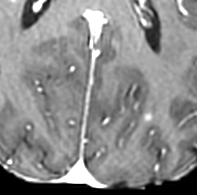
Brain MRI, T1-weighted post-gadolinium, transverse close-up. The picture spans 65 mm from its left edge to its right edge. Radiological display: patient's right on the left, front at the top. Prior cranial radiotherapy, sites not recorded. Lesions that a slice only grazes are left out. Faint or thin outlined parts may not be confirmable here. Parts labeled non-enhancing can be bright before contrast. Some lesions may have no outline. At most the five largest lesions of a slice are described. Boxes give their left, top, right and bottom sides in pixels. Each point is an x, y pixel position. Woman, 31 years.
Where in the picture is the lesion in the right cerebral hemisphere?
Box left=8, top=0, right=16, bottom=4.
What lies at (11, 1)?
In the right cerebral hemisphere there is an enhancing lesion, 3 mm in the part shown.